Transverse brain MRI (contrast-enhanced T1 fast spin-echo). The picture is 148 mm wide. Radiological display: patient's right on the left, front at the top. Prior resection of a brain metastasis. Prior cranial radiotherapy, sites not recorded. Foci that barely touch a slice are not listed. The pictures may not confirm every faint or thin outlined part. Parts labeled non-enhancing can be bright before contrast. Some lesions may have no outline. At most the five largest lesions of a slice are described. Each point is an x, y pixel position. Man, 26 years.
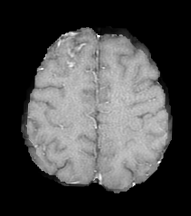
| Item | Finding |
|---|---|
| Cavity | in the right frontal lobe, 9 × 5 mm; (73, 52) |
| Lesion 1 | enhancement along the surgical cavity in the right frontal lobe, 6 × 3 mm in two parts, faint; parts at (66, 62) and (70, 66) |
| Lesion 2 | enhancing tissue at the cavity margin in the right frontal lobe, 6 × 3 mm, faint; (81, 46) |